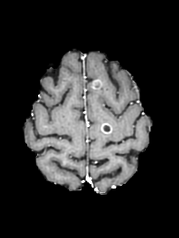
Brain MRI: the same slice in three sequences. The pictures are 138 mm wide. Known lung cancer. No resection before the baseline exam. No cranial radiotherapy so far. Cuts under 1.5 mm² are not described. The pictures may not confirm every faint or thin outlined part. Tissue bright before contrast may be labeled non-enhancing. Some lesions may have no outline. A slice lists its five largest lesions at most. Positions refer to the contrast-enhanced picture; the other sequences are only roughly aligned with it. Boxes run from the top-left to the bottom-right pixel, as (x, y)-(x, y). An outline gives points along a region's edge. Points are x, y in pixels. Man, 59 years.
Post-contrast T1-weighted image.
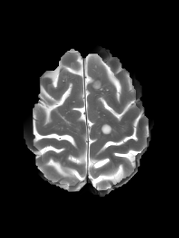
T2-weighted image.
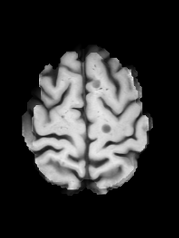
Pre-contrast T1-weighted image.
Four metastases lie at this level. In the right frontoparietal region there is a poorly enhancing lesion, 2 mm. Position: box (44, 126)-(47, 128). There is an enhancing metastasis in the right parietal lobe, measuring 4 mm. Position: box (63, 160)-(66, 165). An enhancing metastasis in the left frontal lobe measures 10 × 9 mm. A non-enhancing core lies within it. Position: outline (98, 79) (102, 81) (102, 88) (100, 90) (93, 90) (91, 88) (92, 81). There is an enhancing metastasis in the left frontoparietal region, measuring 11 × 9 mm. It enhances as a rim around a non-enhancing center. Position: outline (103, 123) (109, 123) (112, 126) (111, 135) (104, 135) (101, 132) (101, 125).